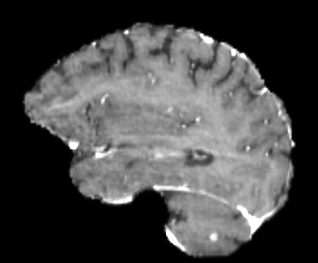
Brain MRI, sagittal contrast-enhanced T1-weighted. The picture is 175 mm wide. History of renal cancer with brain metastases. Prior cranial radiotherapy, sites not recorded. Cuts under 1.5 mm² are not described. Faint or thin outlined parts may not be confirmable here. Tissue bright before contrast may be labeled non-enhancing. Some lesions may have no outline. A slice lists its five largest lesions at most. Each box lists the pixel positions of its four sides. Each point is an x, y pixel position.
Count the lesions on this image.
One: 6 × 5 mm in the left cerebellar hemisphere.
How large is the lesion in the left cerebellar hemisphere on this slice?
About 6 × 5 mm.